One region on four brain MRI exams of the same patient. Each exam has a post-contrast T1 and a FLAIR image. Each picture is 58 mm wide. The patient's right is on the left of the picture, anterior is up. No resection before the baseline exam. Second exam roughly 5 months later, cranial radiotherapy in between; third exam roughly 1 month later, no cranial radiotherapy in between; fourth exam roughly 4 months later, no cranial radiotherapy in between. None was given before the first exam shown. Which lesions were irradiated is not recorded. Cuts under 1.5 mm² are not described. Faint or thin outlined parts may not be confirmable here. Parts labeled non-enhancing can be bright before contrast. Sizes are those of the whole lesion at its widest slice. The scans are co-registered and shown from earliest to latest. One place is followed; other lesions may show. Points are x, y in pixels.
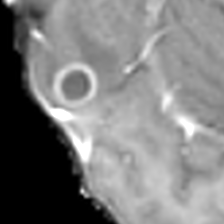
First exam: 14 × 12 mm, 0.83 mL, (76, 83).
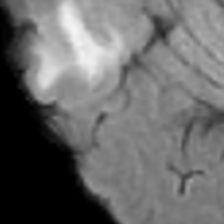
First exam, FLAIR: edema 26 × 24 mm at this level, 6.7 mL in all.
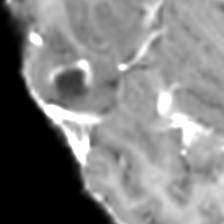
Second exam: 12 × 6 mm, 0.14 mL, parts at (60, 69) and (90, 72).
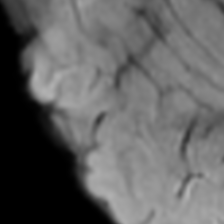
Second exam, FLAIR: no edema outlined at this level.
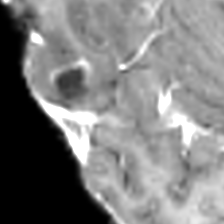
Third exam: 12 × 8 mm, 0.15 mL, (87, 70).
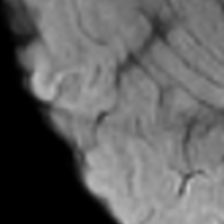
Third exam, FLAIR: no edema outlined at this level.
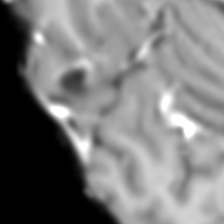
Fourth exam: 12 × 7 mm, 0.14 mL, faint, (84, 64).
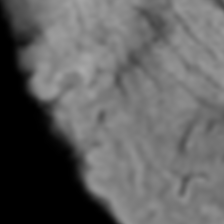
Fourth exam, FLAIR: no edema outlined at this level.
{"lesion": "lesion in the right temporal lobe", "second exam": "has a surgical cavity outlined in its place, with 12 mm of enhancing tissue at its margin", "third exam": "measures 12 mm, previously 12 mm (volume 0.14 to 0.15 mL)", "fourth exam": "shows no clear change in size (12 mm, previously 12 mm)", "edema": "decreased, 6.7 to 0 mL"}